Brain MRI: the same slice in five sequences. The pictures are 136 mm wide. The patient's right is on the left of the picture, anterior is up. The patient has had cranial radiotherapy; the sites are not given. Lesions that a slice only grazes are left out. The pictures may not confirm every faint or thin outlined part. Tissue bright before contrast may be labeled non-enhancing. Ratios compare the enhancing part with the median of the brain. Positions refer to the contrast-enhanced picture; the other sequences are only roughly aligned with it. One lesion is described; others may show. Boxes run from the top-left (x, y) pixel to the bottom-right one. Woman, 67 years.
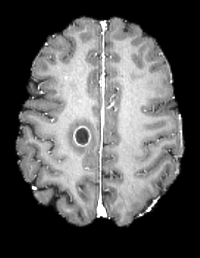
T1-weighted post-gadolinium image.
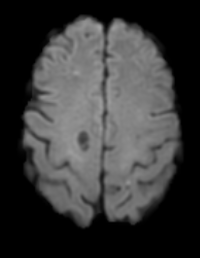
Diffusion-weighted image.
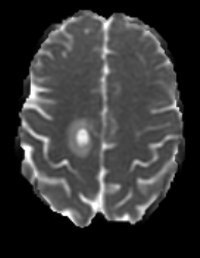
ADC map.
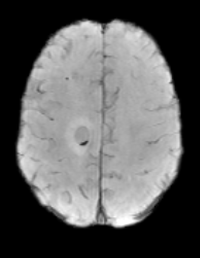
Susceptibility-weighted image.
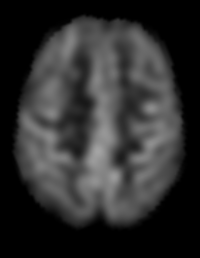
Arterial spin labeling perfusion image.
- A ring-enhancing metastasis, 16 × 14 mm, lies in the right frontoparietal region. It enhances as a rim around a non-enhancing center. Position: box (73, 125) to (93, 147).
- The ADC of the enhancing part is about 1.7 times that of brain.
- The ASL signal of the enhancing part is about 0.5 times that of brain.